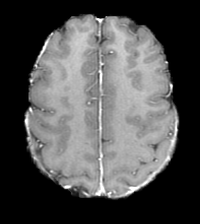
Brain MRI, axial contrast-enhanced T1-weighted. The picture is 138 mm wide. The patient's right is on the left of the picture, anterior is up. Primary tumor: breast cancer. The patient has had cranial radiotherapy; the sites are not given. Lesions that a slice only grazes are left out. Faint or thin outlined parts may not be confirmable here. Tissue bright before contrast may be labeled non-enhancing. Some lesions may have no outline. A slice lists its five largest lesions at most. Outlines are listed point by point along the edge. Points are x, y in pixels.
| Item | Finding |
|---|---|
| Outlined lesions | 2 |
| Lesion 1 | sheet-like enhancing lesion over the right cerebral hemisphere, 99 mm from end to end in three parts; parts at outline (26, 114) (29, 114) (28, 118) (30, 120) (30, 130) (31, 131) (31, 135) (33, 138) (33, 142) (35, 146) (35, 149) (37, 152) (37, 156) (40, 162) (52, 175) (52, 178) (50, 178) (47, 174) (44, 173) (41, 168) (38, 168) (37, 164) (34, 160) (33, 156) (29, 149) (29, 142) (27, 140) (28, 137) (27, 129) (25, 126) (25, 119) (26, 118) (25, 115) and outline (31, 77) (33, 78) (32, 84) (30, 83) and outline (51, 34) (53, 37) (50, 42) (49, 48) (46, 50) (46, 53) (42, 58) (42, 60) (40, 63) (40, 67) (36, 69) (35, 68) (36, 60) (42, 51) (46, 41) (49, 38) |
| Lesion 2 | thin, surface-based enhancing metastasis over the left cerebral hemisphere, 88 mm from end to end in two parts; parts at outline (173, 106) (178, 113) (178, 132) (176, 136) (173, 156) (168, 161) (168, 165) (162, 168) (148, 184) (127, 196) (115, 198) (116, 195) (123, 193) (124, 191) (127, 191) (128, 189) (131, 189) (135, 185) (144, 181) (147, 175) (150, 175) (152, 171) (157, 168) (157, 166) (163, 163) (166, 151) (173, 137) (173, 124) (175, 122) and outline (170, 84) (173, 85) (173, 88) (169, 88) |